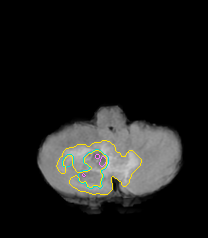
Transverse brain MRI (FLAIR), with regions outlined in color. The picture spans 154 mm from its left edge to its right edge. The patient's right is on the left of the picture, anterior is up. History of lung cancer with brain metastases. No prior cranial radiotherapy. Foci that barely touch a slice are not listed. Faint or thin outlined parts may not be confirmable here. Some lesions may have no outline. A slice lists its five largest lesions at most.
Cyan: tumor; magenta: non-enhancing core; yellow: FLAIR-bright signal (edema).
This slice shows two metastases. In the right cerebellar hemisphere there is a lesion, 10 × 8 mm. Surrounding edema measures 63 × 40 mm on this slice. A metastasis, 29 × 19 mm, lies in the medial cerebellum, mostly on the right. It shares the same area of edema.